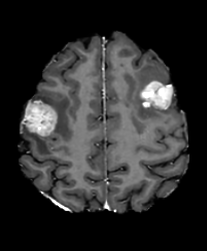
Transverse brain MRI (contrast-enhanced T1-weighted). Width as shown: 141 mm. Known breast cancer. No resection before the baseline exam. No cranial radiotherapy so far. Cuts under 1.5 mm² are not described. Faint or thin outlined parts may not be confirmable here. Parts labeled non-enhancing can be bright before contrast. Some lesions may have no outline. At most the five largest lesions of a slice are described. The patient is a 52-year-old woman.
- Two metastases lie at this level.
- There is an enhancing mass in the right frontoparietal region, measuring 28 × 24 mm.
- An enhancing lesion, 25 × 23 mm, lies in the left frontal lobe.